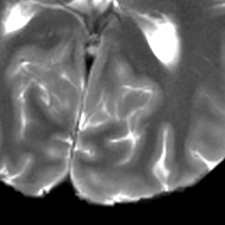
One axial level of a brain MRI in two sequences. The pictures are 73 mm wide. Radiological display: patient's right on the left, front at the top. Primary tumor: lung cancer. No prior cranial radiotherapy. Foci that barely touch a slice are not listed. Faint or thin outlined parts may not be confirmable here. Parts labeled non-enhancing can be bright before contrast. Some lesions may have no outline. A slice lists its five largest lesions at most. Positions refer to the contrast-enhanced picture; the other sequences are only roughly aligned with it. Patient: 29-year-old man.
T2-weighted image.
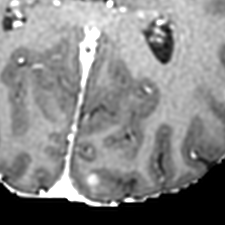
Post-contrast T1-weighted image.
- A metastasis in the paramedian occipital region measures 5 × 4 mm.